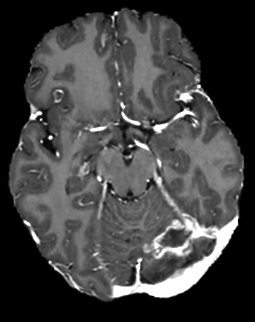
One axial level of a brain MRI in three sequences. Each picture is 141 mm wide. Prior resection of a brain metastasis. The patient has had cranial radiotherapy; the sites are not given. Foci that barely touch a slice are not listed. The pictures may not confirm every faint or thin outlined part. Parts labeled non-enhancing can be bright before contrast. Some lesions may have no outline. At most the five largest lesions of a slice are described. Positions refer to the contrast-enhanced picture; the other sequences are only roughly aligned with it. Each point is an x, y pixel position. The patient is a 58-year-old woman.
Contrast-enhanced T1-weighted image.
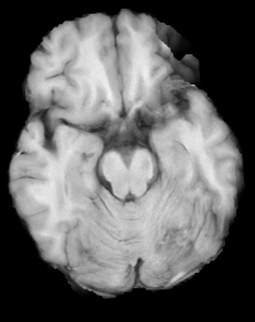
Pre-contrast T1-weighted image.
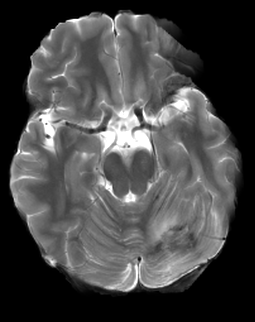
T2-weighted image.
Findings: There is a surgical cavity near the tentorium on the left, 18 × 11 mm on this slice. T2/FLAIR-bright signal of 24 × 14 mm, edema or treatment change, borders it. Position: (174, 238). Enhancing tissue at the cavity margin near the tentorium on the left measures 29 mm long and up to 7 mm thick. It touches the same patch of bright signal. Position: (157, 248).
Impression: Enhancing tissue at the cavity margin near the tentorium on the left.